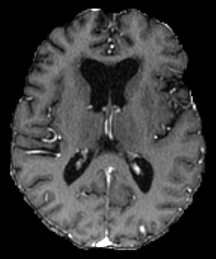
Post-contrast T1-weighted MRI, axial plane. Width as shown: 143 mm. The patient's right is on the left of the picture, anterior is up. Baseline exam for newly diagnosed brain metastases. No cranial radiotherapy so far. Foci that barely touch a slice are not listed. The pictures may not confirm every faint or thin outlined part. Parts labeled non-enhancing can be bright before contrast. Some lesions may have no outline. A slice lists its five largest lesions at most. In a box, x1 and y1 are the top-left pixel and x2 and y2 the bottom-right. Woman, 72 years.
- An enhancing metastasis in the left parieto-occipital region measures 8 × 6 mm. Position: box x1=138 y1=225 x2=146 y2=236.